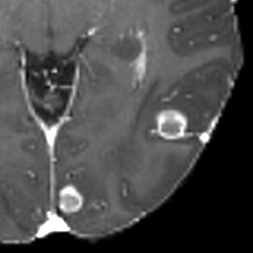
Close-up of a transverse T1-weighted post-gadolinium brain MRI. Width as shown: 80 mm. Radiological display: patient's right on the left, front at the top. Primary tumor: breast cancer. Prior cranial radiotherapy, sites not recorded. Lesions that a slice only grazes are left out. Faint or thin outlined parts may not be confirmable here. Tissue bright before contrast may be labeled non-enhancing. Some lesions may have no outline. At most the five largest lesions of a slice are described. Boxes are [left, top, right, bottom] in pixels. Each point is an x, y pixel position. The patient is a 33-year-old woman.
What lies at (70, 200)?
An enhancing lesion in the left occipital lobe measures 10 × 9 mm.
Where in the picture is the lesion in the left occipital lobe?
Box [59, 183, 86, 214].